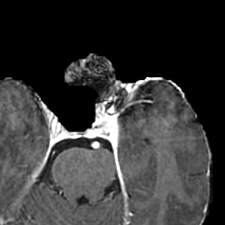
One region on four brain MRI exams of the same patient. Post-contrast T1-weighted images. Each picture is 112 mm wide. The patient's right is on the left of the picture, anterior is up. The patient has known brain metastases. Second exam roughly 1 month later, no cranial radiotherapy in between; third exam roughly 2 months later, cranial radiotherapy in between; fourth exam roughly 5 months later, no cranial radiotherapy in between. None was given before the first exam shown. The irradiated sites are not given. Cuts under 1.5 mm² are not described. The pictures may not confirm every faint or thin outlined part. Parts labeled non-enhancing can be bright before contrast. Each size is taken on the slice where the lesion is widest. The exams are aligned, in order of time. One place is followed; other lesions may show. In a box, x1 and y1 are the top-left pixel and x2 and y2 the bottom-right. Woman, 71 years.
First exam: 32 mm across, 1.7 mL, box x1=86 y1=114 x2=119 y2=152.
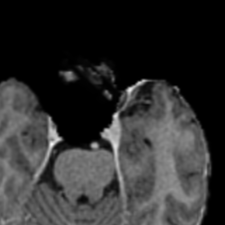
Second exam: 23 mm across, 1.0 mL, box x1=104 y1=114 x2=121 y2=154.
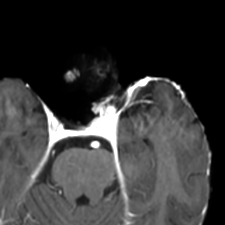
Third exam: 22 mm across, 1.1 mL, box x1=83 y1=114 x2=120 y2=143.
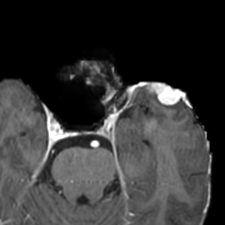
Fourth exam: 48 mm across, 5.1 mL in two parts, parts at box x1=127 y1=86 x2=137 y2=94 and box x1=139 y1=83 x2=193 y2=108 and box x1=46 y1=114 x2=66 y2=139.
- Target: a sheet-like enhancing lesion over the left frontotemporal region.
- On the second exam, it decreased from 32 to 23 mm (volume 1.7 to 1.0 mL).
- On the third exam, it measures 22 mm, previously 23 mm (volume 1.0 to 1.1 mL).
- On the fourth exam, it has a volume of 5.1 mL, previously 1.1 mL.